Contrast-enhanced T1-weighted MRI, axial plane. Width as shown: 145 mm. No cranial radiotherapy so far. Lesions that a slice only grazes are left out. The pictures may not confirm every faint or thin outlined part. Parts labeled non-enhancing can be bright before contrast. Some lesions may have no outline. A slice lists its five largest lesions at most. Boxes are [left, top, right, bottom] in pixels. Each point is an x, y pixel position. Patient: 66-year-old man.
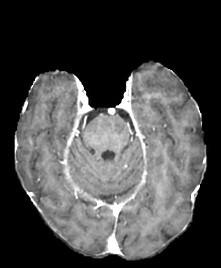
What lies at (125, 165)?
An enhancing nodule, 3 mm, lies in the left medial cerebellum.
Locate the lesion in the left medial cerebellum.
Box [124, 164, 128, 168].